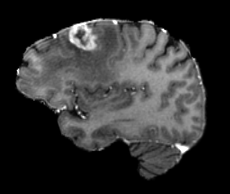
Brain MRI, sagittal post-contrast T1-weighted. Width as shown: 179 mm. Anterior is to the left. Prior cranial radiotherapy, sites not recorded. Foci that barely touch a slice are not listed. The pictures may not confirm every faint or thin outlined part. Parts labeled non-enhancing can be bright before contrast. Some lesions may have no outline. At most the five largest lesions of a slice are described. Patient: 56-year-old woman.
{"lesion 1": "enhancing lesion in the right frontal lobe, 37 × 24 mm in two parts, non-enhancing center"}